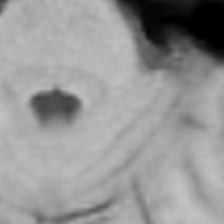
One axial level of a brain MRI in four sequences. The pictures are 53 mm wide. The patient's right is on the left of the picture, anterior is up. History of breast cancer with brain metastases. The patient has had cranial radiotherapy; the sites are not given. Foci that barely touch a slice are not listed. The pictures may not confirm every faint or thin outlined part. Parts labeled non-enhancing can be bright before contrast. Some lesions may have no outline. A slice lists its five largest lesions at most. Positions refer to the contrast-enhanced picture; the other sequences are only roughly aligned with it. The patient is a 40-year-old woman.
Unenhanced T1-weighted image.
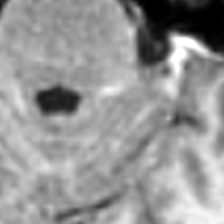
Contrast-enhanced T1-weighted image.
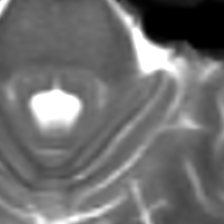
T2-weighted image.
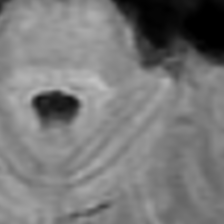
T2 FLAIR image.
There is an enhancing lesion in the posterior fossa, near the midline, measuring 4 mm. No surrounding edema is seen on this slice. In the left posterior fossa there is a metastasis, 7 × 4 mm. There is no edema around it at this level.